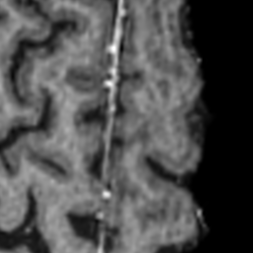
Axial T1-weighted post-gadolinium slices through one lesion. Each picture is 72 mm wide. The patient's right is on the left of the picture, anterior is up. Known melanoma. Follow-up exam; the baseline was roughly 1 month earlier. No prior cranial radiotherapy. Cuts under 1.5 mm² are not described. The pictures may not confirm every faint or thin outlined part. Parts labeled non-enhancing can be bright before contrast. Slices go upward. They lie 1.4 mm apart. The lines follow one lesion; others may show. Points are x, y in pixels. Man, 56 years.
Slice 1: the lesion has no outline here.
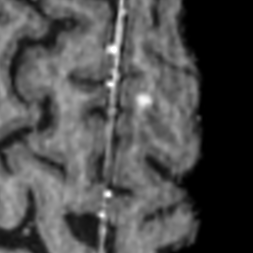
Slice 2: 6 × 5 mm, (143, 101).
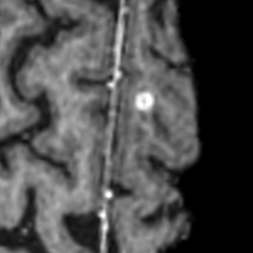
Slice 3: 7 × 6 mm, (145, 101).
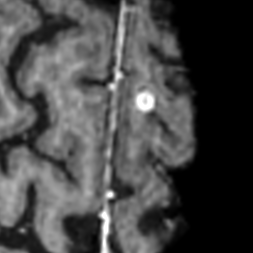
Slice 4: 7 × 7 mm, (144, 101).
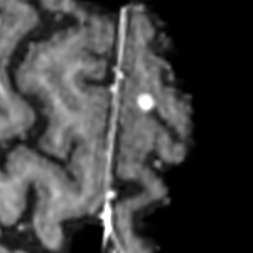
Slice 5: 6 × 6 mm, with a non-enhancing core, (144, 101).
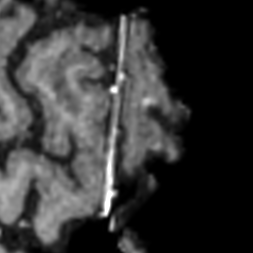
Slice 6: 6 × 6 mm, with a non-enhancing core, (144, 101).
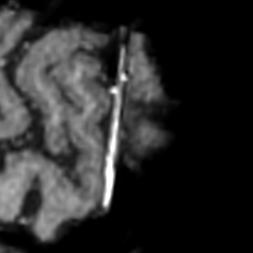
Slice 7: 5 × 4 mm, with a non-enhancing core, (144, 99).
- There is a metastasis in the left frontal lobe.
- It measures 7 × 7 mm in the axial plane and 8 mm in total height, with a volume of 0.20 mL.